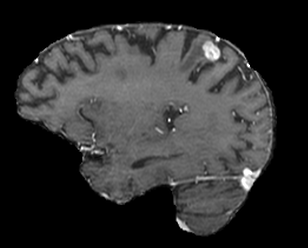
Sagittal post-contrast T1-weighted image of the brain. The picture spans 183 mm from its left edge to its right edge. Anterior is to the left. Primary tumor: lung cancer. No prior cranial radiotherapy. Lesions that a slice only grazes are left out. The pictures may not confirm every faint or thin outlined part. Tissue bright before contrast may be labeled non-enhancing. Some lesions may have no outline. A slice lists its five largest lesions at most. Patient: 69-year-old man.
Findings: An enhancing lesion in the right parietal lobe measures 14 × 10 mm.
Impression: Enhancing nodule in the right parietal lobe.